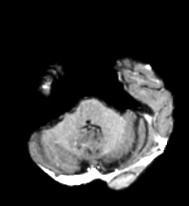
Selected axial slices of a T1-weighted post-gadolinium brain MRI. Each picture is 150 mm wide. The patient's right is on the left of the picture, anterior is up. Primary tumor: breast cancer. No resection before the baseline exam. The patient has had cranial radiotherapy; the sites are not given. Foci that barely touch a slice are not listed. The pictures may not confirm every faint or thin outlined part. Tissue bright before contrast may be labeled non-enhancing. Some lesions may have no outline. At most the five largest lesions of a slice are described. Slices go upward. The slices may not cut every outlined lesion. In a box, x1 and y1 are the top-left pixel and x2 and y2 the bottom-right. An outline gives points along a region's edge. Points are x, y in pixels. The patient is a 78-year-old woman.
Slice 1: Lesion in the brainstem, 10 × 5 mm, outline 83,119 91,119 94,123 93,124 82,124.
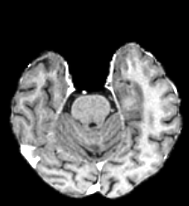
Slice 2: Enhancing metastasis in the left temporal lobe, 3 mm, box x1=168 y1=112 x2=170 y2=115.
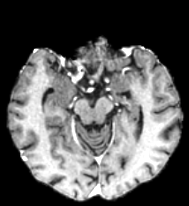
Slice 3: No lesion marked on this slice.
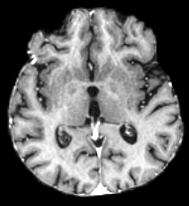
Slice 4: No metastasis is outlined at this level.
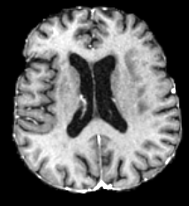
Slice 5: No lesion marked on this slice.
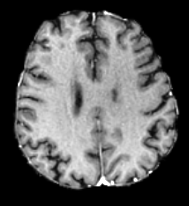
Slice 6: Metastasis in the right frontal lobe, 4 mm, box x1=46 y1=42 x2=49 y2=47.
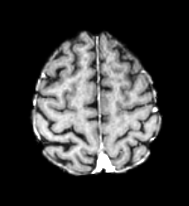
Slice 7: No metastasis is outlined at this level.
Three metastases are outlined on this exam, with a total volume of 0.12 mL. The largest by volume lies in the brainstem and measures 10 × 5 mm. Two lie above the tentorium and one below it.